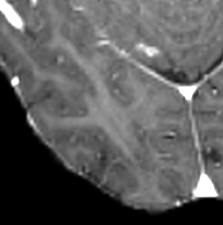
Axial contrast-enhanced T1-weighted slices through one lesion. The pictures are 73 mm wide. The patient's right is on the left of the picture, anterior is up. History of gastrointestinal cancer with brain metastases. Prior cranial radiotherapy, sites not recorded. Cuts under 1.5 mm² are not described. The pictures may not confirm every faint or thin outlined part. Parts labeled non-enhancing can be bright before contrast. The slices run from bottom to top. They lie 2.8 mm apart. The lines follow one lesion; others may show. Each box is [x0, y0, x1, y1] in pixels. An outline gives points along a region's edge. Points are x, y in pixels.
Slice 1: the lesion has no outline here.
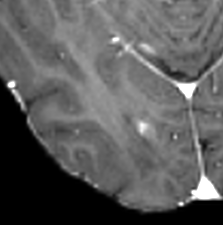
Slice 2: 3 mm, box [128, 168, 136, 175].
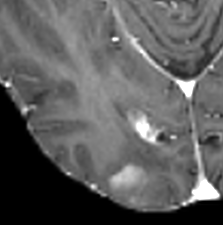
Slice 3: 16 × 14 mm, with a part labeled non-enhancing, outline 126,162 136,162 138,166 142,166 143,171 151,175 156,183 151,194 135,203 127,203 119,190 108,186 109,175 116,173.
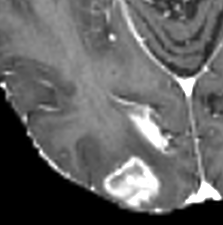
Slice 4: 20 × 16 mm, with a part labeled non-enhancing, outline 113,158 141,158 156,174 158,193 142,210 106,193 106,163.
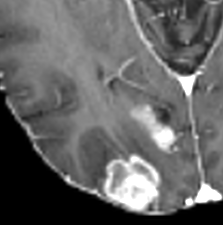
Slice 5: 21 × 19 mm, with a part labeled non-enhancing, outline 134,153 149,160 162,176 157,201 142,211 108,201 104,193 104,163.
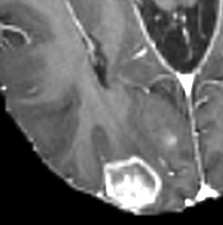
Slice 6: 21 × 18 mm, with a part labeled non-enhancing, outline 128,158 147,160 162,176 157,201 140,211 110,203 104,189 104,163.
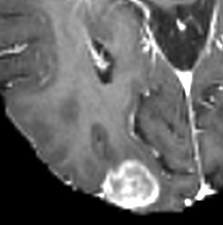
Slice 7: 20 × 16 mm, with a part labeled non-enhancing, outline 122,160 146,162 162,184 157,201 146,209 122,209 110,203 100,187 108,170.
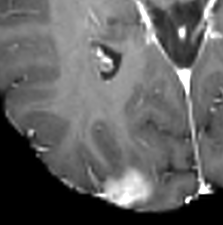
Slice 8: 17 × 14 mm, with a part labeled non-enhancing, outline 126,166 140,166 156,185 156,194 148,203 120,205 108,199 104,182 109,175 120,174.
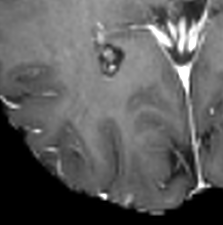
Slice 9: 5 mm, box [123, 194, 134, 205].
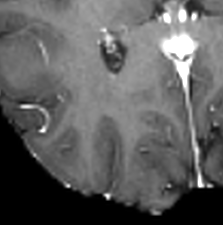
Slice 10: the lesion has no outline here.
{"lesion": "metastatic lesion in the right parieto-occipital region", "size": "21 × 19 mm axial, 22 mm high, 3.6 mL", "part labeled non-enhancing": "68%"}